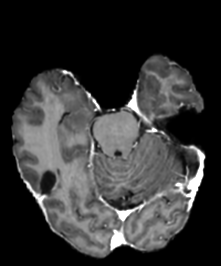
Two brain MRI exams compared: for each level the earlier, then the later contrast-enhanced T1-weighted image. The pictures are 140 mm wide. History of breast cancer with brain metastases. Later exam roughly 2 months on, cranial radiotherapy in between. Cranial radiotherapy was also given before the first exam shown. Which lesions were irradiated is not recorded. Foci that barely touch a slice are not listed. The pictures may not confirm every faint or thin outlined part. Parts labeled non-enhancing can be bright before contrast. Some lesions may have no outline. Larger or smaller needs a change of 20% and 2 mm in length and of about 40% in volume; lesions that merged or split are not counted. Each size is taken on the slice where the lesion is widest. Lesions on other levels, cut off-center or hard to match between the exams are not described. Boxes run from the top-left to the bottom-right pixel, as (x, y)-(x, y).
Level 1, earlier: enhancing tissue at the cavity margin in the right temporal lobe, 20 mm.
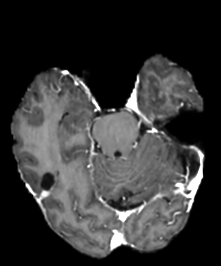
Level 1, later: the enhancing tissue at the cavity margin in the right temporal lobe has a volume of 0.21 mL, previously 0.28 mL.
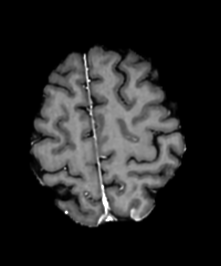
Level 2, earlier: lesion in the left parietal lobe, 7 mm, box (130, 208)-(136, 218).
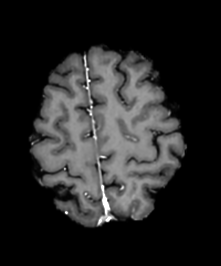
Level 2, later: the lesion in the left parietal lobe is no longer outlined (previously 7 mm).
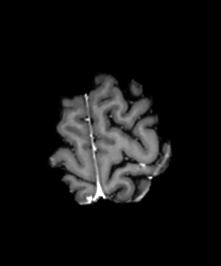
Level 3, earlier: lesion in the left frontoparietal region, 5 mm, box (139, 162)-(146, 168).
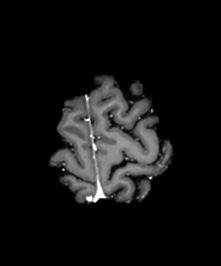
Level 3, later: the lesion in the left frontoparietal region has no outline now; it measured 5 mm.
{"changes": "two no longer outlined"}